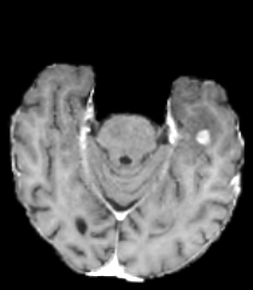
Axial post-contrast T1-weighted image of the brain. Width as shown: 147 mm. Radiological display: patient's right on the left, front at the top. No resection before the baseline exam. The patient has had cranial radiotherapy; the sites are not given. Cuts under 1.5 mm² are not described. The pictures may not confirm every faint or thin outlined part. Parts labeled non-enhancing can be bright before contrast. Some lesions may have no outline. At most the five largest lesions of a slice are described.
There is an enhancing nodule in the left temporal lobe, measuring 11 × 11 mm.